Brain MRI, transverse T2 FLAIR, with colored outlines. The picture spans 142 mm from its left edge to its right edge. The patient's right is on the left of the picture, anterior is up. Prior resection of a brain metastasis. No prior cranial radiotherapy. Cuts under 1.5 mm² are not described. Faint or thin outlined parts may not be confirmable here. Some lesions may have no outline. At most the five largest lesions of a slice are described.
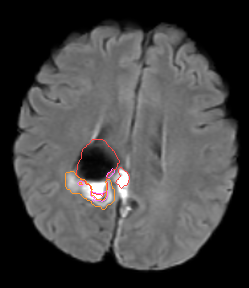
Magenta: tumor; red: surgical cavity; orange: FLAIR-bright signal (edema or treatment change).
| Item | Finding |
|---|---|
| Cavity | in the right cerebral hemisphere, 32 × 25 mm, edema 32 × 17 mm |
| Lesion 1 | outlined tumor tissue in the right parieto-occipital region, 18 × 9 mm in two parts, within the edema around the cavity |
| Lesion 2 | outlined tumor tissue in the right cerebral hemisphere, 6 × 3 mm, within the edema around the cavity |